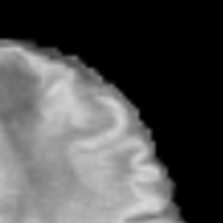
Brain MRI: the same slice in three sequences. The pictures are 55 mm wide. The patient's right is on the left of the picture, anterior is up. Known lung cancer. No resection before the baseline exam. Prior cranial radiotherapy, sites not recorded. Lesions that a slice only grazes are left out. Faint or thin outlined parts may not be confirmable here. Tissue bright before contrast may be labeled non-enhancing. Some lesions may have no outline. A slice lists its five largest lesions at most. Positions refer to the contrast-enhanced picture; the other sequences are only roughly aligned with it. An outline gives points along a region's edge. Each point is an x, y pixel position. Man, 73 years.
Unenhanced T1-weighted image.
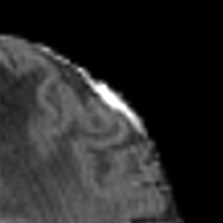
T1-weighted post-gadolinium image.
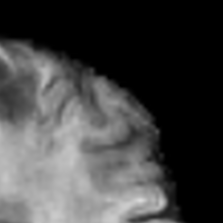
FLAIR image.
There is a thin, surface-based enhancing metastasis over the left frontal region, measuring 19 mm long and up to 3 mm thick. Location in the picture: outline 86,79 92,79 95,84 107,85 108,91 115,93 130,108 131,114 136,117 143,133 131,130 127,118 117,113 106,100 94,93 85,84.